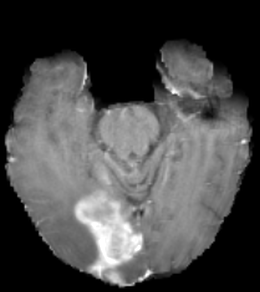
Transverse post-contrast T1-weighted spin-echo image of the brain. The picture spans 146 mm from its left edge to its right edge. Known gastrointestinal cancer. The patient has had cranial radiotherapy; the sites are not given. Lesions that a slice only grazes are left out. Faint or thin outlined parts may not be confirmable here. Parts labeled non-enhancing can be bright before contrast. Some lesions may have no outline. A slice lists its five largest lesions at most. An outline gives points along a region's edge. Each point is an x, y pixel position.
In the right parieto-occipital region there is a metastasis, 52 × 34 mm. It has a part labeled non-enhancing. In the picture: outline 93,197 103,197 106,203 118,200 118,207 131,224 142,229 143,243 137,252 127,262 116,264 126,267 126,280 109,280 107,271 100,274 92,265 99,254 99,244 92,227 76,215 76,204.